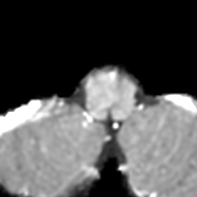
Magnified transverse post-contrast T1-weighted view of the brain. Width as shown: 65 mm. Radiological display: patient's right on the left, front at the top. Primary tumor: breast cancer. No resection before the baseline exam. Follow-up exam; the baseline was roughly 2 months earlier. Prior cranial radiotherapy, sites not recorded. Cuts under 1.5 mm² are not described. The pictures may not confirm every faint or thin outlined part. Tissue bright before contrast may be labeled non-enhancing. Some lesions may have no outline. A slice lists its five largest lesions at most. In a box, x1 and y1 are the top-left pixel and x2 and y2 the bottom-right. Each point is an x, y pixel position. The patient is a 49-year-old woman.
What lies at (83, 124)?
There is an enhancing lesion in the right medial cerebellum, measuring 2 mm.
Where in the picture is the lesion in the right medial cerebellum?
Box x1=80 y1=121 x2=87 y2=128.